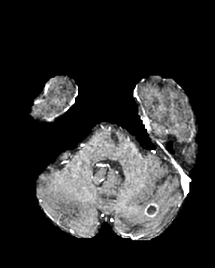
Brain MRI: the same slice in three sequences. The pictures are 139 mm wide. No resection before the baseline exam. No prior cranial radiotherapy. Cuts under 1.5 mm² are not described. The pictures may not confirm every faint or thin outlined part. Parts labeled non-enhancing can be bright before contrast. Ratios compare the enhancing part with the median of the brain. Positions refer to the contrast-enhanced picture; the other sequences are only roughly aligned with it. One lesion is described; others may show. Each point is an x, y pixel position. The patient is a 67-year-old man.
Contrast-enhanced T1-weighted image.
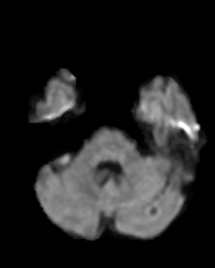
Diffusion-weighted image.
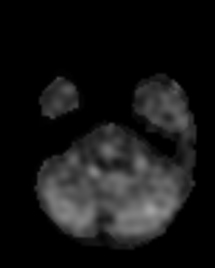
Arterial spin labeling perfusion image.
An enhancing lesion, 11 × 10 mm, lies in the left cerebellar hemisphere. A non-enhancing core lies within it. Location in the picture: (151, 210). The ASL signal of the enhancing part is about 1.4 times that of brain.